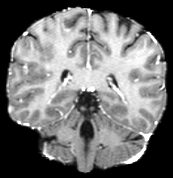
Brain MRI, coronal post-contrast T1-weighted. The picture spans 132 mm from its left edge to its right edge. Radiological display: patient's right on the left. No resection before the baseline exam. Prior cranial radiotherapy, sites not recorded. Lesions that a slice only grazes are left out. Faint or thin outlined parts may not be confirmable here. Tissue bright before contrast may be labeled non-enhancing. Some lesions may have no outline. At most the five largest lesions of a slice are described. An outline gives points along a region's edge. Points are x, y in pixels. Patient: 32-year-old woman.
Findings: At the surface of the right temporal lobe there is an enhancing metastasis, 7 × 6 mm. In the picture: outline 10,104 14,106 14,111 12,113 7,112 7,107. In the right frontoparietal region there is a lesion, 8 × 4 mm. Its enhancement is faint at this level. Location in the picture: outline 64,29 70,29 73,34 64,34.
Impression: Multiple brain metastases.